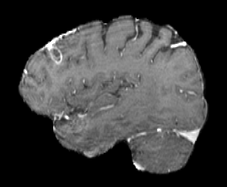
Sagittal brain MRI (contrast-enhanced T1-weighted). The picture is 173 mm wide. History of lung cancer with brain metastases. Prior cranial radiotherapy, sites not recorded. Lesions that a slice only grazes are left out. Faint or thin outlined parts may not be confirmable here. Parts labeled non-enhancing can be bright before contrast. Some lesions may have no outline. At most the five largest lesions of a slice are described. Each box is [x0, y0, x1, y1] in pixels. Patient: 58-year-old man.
There is a surgical cavity in the right frontal lobe, 10 × 6 mm on this slice. Position: box [51, 49, 60, 61]. Enhancing tissue at the cavity margin, 16 mm long and up to 3 mm thick, lies in the right frontal lobe. Location in the picture: box [49, 46, 63, 65].